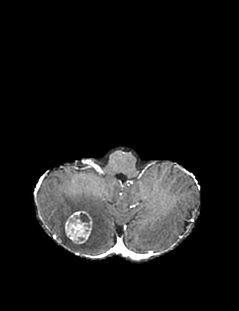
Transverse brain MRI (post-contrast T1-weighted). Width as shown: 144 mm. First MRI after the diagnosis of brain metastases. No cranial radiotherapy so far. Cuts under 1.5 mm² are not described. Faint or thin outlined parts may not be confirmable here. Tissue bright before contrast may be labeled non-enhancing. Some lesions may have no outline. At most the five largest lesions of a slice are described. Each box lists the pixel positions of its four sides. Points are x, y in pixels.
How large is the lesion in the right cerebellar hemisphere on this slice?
About 22 × 17 mm.
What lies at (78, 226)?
An enhancing lesion in the right cerebellar hemisphere measures 22 × 17 mm. It is partly non-enhancing.
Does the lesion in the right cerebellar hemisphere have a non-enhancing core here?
Yes, a non-enhancing core is outlined in it.